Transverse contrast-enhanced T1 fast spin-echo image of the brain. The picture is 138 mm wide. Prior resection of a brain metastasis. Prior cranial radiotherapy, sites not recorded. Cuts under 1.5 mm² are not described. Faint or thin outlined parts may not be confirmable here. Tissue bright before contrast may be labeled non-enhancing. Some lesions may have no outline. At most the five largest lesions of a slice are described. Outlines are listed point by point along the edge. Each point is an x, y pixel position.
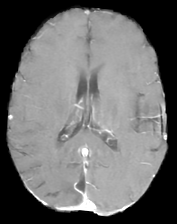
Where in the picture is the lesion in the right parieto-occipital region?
Outline (75, 181) (77, 181) (77, 186) (81, 190) (82, 190) (83, 193) (80, 192) (78, 192) (74, 188) (74, 182).
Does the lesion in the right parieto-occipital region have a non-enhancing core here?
No non-enhancing core is outlined in it.